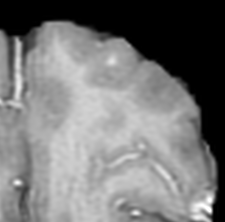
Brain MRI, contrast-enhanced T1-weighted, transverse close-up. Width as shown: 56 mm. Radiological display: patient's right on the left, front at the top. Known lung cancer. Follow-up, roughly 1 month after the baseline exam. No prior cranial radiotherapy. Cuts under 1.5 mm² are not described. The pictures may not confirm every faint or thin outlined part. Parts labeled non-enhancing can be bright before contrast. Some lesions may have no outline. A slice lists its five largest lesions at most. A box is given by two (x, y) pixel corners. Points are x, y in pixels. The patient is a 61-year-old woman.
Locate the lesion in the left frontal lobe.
Box (106, 55)-(114, 67).
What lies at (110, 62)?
An enhancing metastasis in the left frontal lobe measures 3 mm.
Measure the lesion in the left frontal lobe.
About 3 mm.